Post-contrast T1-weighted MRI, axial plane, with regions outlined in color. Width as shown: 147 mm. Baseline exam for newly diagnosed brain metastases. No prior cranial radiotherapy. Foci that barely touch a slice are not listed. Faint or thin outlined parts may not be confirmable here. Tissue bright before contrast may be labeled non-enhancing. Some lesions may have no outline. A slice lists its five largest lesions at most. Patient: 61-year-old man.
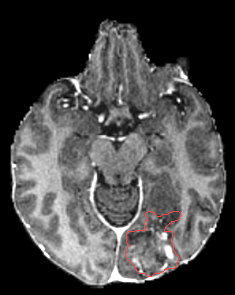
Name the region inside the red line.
Postoperative cavity near the tentorium on the left, 46 × 37 mm.